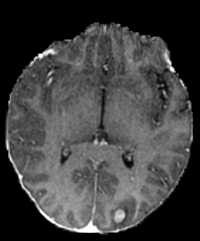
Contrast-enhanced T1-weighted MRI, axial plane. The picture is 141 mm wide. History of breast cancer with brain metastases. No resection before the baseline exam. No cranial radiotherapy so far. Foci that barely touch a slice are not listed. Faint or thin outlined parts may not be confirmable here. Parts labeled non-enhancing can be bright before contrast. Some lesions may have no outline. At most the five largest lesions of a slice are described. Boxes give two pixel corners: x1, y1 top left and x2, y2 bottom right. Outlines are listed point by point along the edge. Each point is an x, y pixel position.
- There is a plaque-like enhancing deposit over the right cerebral hemisphere, measuring 78 mm long and up to 4 mm thick. Location in the picture: outline 8,147 10,155 13,157 15,165 20,170 20,173 23,173 24,185 33,194 39,204 38,204 43,207 43,209 54,219 55,222 65,226 69,226 73,229 79,229 79,232 67,231 65,229 58,228 49,222 40,213 38,208 31,200 30,195 25,192 21,187 20,183 18,182 18,176 15,173 13,164 8,159.
- In the left parieto-occipital region there is an enhancing metastasis, 11 × 9 mm. In the picture: box x1=113 y1=209 x2=126 y2=223.
- In the left parieto-occipital region there is a lesion, 3 mm. It is faint on this slice. Position: box x1=130 y1=177 x2=134 y2=180.